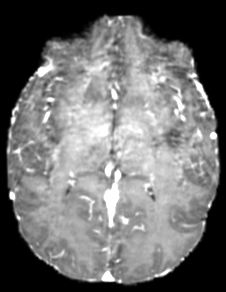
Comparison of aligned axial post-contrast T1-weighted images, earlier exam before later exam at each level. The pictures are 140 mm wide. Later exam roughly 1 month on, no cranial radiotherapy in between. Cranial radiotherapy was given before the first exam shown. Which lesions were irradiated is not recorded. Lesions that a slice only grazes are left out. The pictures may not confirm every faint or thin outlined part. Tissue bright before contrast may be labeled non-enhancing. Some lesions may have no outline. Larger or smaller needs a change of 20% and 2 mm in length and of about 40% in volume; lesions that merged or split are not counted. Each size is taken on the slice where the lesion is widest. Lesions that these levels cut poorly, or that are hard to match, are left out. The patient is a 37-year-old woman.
Level 1, earlier: lesion in the left frontal lobe, 7 mm, faint.
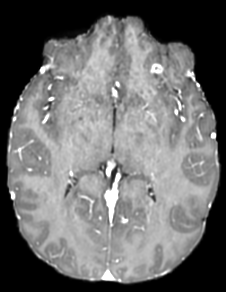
Level 1, later: the lesion in the left frontal lobe has grown from 7 to 10 mm.
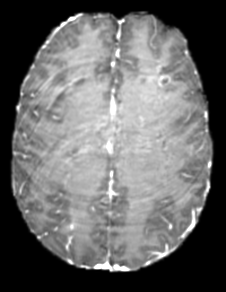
Level 2, earlier: lesion in the left frontal lobe, 10 mm.
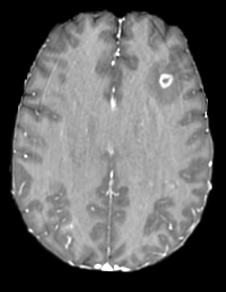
Level 2, later: the lesion in the left frontal lobe has grown from 10 to 12 mm (volume 0.27 to 0.52 mL).
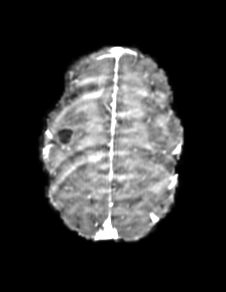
Level 3, earlier: lesion in the right frontal lobe, 15 mm, faint.
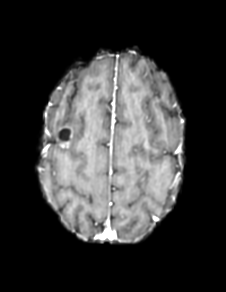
Level 3, later: the lesion in the right frontal lobe measures 16 mm, previously 15 mm (volume 1.2 to 1.0 mL).
{"outlined metastases": "3 earlier, 3 later", "their volume": "1.5 to 1.8 mL", "changes": "two larger"}